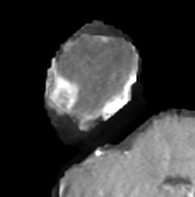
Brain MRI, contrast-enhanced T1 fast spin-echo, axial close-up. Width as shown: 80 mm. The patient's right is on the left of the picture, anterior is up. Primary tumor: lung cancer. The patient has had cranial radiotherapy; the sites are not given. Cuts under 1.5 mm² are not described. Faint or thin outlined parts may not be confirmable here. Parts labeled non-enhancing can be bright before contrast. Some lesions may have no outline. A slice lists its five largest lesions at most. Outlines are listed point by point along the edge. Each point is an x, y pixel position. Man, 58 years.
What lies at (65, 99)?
In the right temporal lobe there is a metastasis, 17 × 13 mm. A small part of it does not enhance.
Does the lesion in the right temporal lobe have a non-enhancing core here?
Yes, a non-enhancing core is outlined in it.